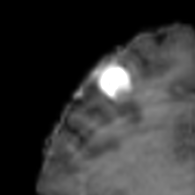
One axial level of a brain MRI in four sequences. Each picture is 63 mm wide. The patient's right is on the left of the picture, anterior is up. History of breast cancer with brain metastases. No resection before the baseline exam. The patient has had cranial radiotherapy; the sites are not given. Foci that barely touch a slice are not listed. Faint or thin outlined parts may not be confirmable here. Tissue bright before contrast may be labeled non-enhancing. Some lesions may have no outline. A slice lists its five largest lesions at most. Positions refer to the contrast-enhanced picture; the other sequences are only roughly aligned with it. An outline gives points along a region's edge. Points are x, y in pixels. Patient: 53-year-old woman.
Contrast-enhanced T1-weighted image.
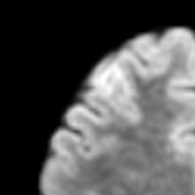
FLAIR image.
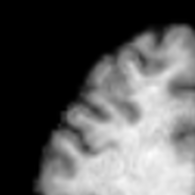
Pre-contrast T1-weighted image.
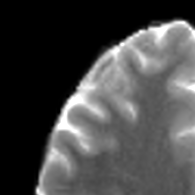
T2-weighted image.
- An enhancing lesion in the right frontal lobe measures 14 × 13 mm. Bright T2/FLAIR signal (edema or treatment change) of 11 × 4 mm is outlined beside it. In the picture: outline 112,58 116,58 118,63 125,66 133,75 132,93 128,94 125,100 117,102 111,102 107,96 102,95 93,81 93,73 98,67 106,65.